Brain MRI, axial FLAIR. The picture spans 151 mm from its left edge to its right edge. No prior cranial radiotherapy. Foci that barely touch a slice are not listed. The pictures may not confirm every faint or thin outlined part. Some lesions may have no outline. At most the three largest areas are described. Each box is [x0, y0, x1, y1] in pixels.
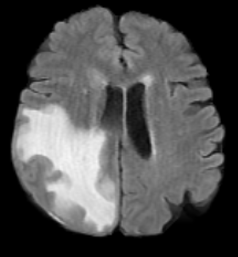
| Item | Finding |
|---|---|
| Edema 1 | 94 × 57 mm; box [14, 104, 116, 233] |